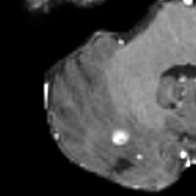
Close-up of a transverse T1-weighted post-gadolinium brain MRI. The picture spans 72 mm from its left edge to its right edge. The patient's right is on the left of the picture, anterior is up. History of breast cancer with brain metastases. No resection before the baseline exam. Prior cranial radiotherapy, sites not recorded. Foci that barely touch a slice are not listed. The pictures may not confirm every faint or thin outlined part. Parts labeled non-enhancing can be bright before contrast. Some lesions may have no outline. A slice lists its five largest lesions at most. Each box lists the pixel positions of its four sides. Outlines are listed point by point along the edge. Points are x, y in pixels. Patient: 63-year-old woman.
An enhancing metastasis, 8 × 8 mm, lies in the right cerebellar hemisphere. Position: outline (113, 128) (129, 130) (130, 141) (126, 145) (113, 145) (111, 141). In the right cerebellar hemisphere there is an enhancing metastasis, 3 mm. In the picture: box left=136, top=153, right=143, bottom=161.